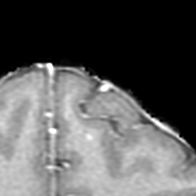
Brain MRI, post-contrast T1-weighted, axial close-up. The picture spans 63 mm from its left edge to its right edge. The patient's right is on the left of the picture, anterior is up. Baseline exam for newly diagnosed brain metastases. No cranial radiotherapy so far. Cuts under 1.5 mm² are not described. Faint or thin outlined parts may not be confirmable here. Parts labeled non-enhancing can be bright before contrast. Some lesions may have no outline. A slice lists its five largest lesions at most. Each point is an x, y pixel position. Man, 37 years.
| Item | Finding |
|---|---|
| Lesion 1 | faint lesion in the left frontal lobe, 4 mm; (89, 137) |